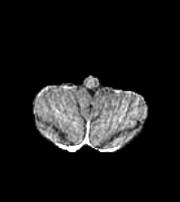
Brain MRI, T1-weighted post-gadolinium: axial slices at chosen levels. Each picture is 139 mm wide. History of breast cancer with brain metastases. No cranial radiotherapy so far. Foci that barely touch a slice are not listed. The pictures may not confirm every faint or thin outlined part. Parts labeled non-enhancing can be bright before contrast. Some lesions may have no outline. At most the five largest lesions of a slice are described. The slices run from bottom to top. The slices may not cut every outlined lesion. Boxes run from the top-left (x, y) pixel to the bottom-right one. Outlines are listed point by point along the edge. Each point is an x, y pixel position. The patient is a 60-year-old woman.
Slice 1: No metastasis is outlined at this level.
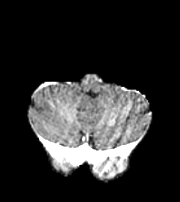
Slice 2: Enhancing metastasis in the left cerebellar hemisphere, 7 × 5 mm, outline 110,120 115,120 115,124 113,126 108,126 108,121.
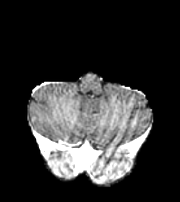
Slice 3: Metastasis in the right cerebellar hemisphere, 5 × 4 mm, outline 33,117 36,117 36,120 31,122 31,118.
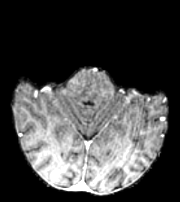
Slice 4: Metastasis in the right cerebellar hemisphere, 6 × 3 mm, outline 66,89 66,96 64,96 63,95 63,90.
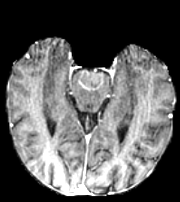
Slice 5: Ring-enhancing metastasis in the brainstem, 20 × 16 mm, outline 83,70 100,75 100,77 103,78 103,85 100,86 99,90 87,91 78,84 78,79.
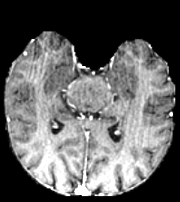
Slice 6: Enhancing lesion in the brainstem, 5 mm, box (87, 78) to (93, 81); poorly enhancing lesion in the left parietal lobe, 2 mm, box (122, 151) to (124, 154).
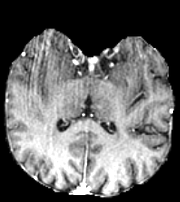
Slice 7: Metastasis in the paramedian frontal region, 14 × 8 mm, outline 88,57 96,57 97,58 97,63 94,66 94,73 93,74 90,74 88,72 88,62 87,61; enhancing metastasis in the left deep gray matter, 5 mm, box (97, 105) to (102, 109).
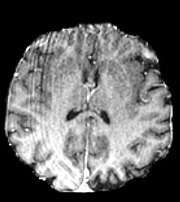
Slice 8: No metastasis recorded here.
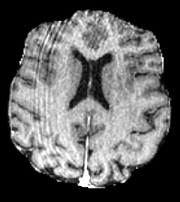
Slice 9: No metastasis is outlined at this level.
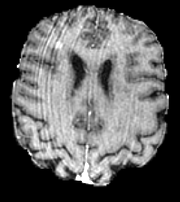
Slice 10: Enhancing metastasis in the right frontal lobe, 7 × 6 mm, outline 57,41 60,41 63,43 63,47 62,47 61,49 56,48 56,43.
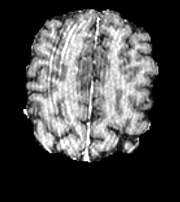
Slice 11: No lesion marked on this slice.
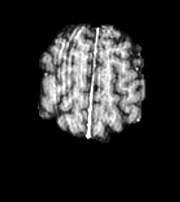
Slice 12: No metastasis recorded here.
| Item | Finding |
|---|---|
| Metastases | 8, total 2.6 mL |
| Largest by volume | 20 × 16 mm in the brainstem |
| Compartments | 4 supratentorial, 4 infratentorial |